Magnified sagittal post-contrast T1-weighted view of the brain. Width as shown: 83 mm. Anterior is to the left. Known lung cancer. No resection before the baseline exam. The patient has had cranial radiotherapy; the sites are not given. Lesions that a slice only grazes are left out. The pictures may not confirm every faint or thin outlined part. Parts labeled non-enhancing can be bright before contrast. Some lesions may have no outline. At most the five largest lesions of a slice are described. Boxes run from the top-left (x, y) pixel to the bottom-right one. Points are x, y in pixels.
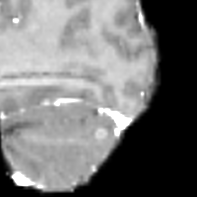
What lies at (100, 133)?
There is an enhancing lesion in the left cerebellar hemisphere, measuring 6 × 5 mm.
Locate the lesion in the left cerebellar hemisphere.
Box (96, 129) to (108, 140).